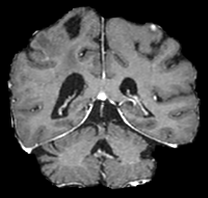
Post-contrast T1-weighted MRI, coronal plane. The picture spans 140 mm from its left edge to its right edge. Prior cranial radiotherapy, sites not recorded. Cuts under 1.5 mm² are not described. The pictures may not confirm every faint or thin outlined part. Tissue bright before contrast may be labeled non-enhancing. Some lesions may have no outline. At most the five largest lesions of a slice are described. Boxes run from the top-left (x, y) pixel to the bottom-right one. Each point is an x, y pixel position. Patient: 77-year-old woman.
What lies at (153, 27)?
A metastasis, 5 mm, lies at the surface of the left frontoparietal region.
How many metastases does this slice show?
One: 5 mm at the surface of the left frontoparietal region.
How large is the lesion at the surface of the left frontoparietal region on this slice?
About 5 mm.